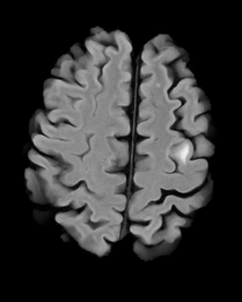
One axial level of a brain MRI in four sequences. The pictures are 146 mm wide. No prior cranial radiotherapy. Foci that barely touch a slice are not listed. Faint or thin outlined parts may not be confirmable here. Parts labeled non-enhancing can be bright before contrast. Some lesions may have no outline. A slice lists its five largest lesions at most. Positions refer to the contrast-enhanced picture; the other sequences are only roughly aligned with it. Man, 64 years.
T2 FLAIR image.
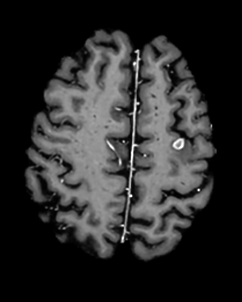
T1-weighted post-gadolinium image.
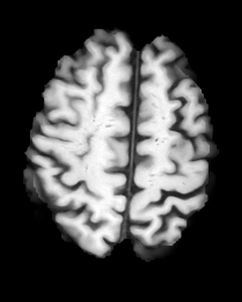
Pre-contrast T1-weighted image.
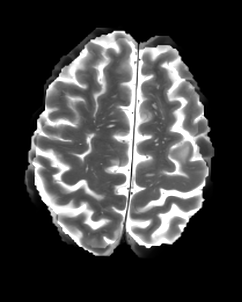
T2-weighted image.
An enhancing nodule, 9 × 7 mm, lies in the left frontal lobe. A non-enhancing core lies within it. T2/FLAIR-bright signal around it, in keeping with edema, spans 14 × 11 mm.